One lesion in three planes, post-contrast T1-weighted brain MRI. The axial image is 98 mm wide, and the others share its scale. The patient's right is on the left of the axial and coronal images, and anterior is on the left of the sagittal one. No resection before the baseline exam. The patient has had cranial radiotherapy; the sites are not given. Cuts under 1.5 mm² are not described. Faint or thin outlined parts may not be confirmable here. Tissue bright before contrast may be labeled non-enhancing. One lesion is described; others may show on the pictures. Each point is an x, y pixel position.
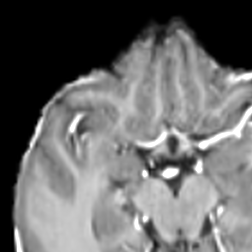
Axial: 59 mm long and up to 4 mm thick, (82, 79).
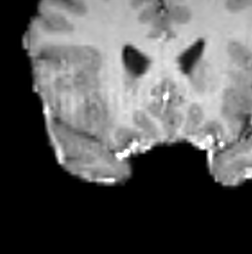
Coronal: 21 mm long and up to 4 mm thick, (48, 118).
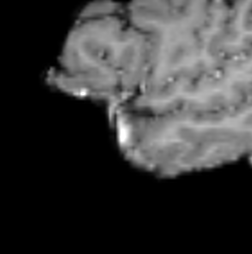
Sagittal: 23 × 10 mm, (123, 126).
{"lesion": "sheet-like enhancing lesion over the right frontotemporal region", "size": "59 mm in the axial plane and 20 mm in height, 1.6 mL"}